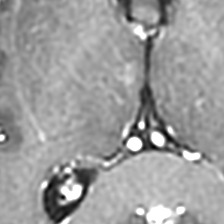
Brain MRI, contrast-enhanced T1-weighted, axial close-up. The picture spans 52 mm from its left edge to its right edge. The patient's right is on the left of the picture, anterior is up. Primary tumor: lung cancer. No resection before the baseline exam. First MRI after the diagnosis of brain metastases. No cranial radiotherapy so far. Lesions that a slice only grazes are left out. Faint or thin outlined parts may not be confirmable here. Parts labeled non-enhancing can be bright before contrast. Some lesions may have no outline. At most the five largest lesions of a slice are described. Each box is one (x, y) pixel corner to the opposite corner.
Near the midline there is an enhancing nodule, 5 mm. In the picture: box (123, 66) to (135, 86).